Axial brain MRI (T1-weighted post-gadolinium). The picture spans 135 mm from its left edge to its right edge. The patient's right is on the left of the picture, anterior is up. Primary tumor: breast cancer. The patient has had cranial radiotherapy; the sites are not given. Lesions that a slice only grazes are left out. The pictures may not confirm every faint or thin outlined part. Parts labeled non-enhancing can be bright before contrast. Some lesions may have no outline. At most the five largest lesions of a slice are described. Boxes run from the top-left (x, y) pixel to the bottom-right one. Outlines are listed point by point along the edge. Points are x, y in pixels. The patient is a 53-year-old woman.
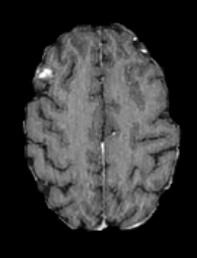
This slice shows two metastases. An enhancing lesion in the right frontal lobe measures 12 × 9 mm. Location in the picture: box (36, 68) to (52, 79). A thin, surface-based enhancing metastasis, 14 mm long and up to 3 mm thick, lies over the left parieto-occipital region. Location in the picture: outline 143,220 146,220 146,222 145,222 143,224 143,225 138,226 137,228 135,228 134,229 128,229 128,226 130,225 134,225 138,222 142,222.